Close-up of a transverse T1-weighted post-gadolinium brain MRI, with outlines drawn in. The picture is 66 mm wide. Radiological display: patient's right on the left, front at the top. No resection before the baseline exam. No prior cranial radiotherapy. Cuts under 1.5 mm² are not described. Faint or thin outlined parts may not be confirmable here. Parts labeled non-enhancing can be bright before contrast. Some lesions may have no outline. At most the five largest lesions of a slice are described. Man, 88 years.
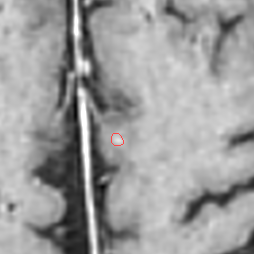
Red: tumor.
- An enhancing lesion, 4 mm, lies in the paramedian frontal region.